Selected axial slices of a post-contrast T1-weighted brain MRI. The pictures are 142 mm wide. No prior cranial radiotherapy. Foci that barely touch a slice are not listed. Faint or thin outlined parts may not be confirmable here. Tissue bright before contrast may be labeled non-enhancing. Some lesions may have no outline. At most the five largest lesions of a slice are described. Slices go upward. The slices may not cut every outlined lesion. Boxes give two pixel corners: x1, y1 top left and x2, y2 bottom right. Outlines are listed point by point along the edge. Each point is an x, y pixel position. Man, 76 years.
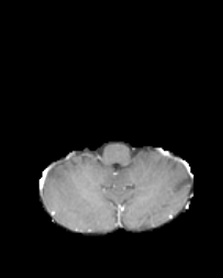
Slice 1: No metastasis recorded here.
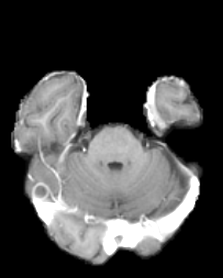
Slice 2: Centrally non-enhancing metastasis in the right temporal lobe, 14 × 12 mm.
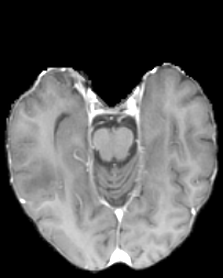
Slice 3: No metastasis is outlined at this level.
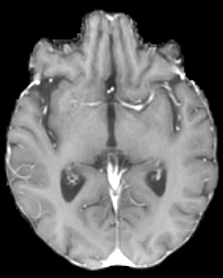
Slice 4: No metastasis recorded here.
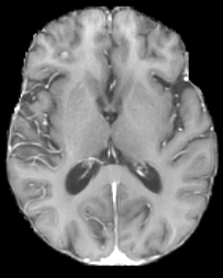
Slice 5: Lesion in the right frontal lobe, 7 × 6 mm, outline 63,50 67,50 69,53 69,57 66,59 59,57 59,52.
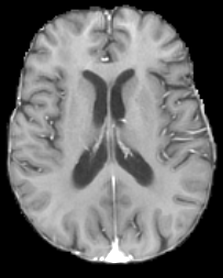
Slice 6: No metastasis recorded here.
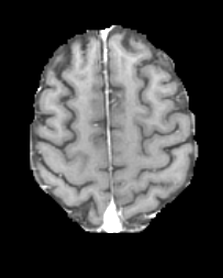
Slice 7: No metastasis is outlined at this level.
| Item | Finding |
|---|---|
| Metastases | 2, total 0.94 mL |
| Largest by volume | 14 × 12 mm in the right temporal lobe |